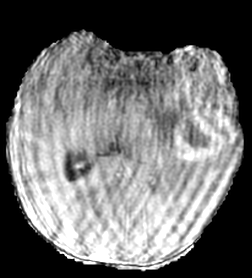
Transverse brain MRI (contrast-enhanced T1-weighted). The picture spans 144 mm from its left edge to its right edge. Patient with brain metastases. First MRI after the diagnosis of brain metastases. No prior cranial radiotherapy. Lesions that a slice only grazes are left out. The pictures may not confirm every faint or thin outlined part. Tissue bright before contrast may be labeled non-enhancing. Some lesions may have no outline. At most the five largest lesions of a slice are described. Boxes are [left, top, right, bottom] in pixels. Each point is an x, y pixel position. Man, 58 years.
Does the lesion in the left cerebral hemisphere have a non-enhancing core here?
Yes, a non-enhancing core is outlined in it.
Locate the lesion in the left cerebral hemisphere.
Box [174, 85, 234, 163].
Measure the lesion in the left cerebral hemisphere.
About 45 × 36 mm.